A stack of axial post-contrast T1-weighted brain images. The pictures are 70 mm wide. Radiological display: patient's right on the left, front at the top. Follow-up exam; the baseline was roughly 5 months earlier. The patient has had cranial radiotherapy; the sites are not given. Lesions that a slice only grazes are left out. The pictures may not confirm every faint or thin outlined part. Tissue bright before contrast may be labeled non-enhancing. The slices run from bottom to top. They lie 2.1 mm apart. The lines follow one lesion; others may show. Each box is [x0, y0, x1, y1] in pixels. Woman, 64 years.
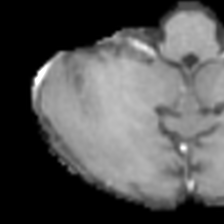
Slice 1: the lesion has no outline here.
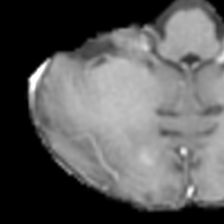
Slice 2: 6 × 4 mm, faint, box [138, 151, 154, 165].
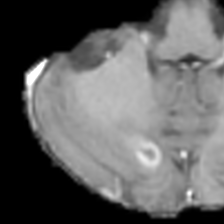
Slice 3: 10 × 8 mm, with a non-enhancing core, box [134, 140, 161, 167].
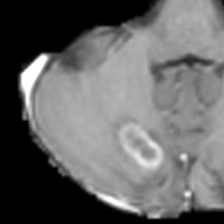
Slice 4: 17 × 10 mm, with a non-enhancing core, box [122, 124, 165, 169].
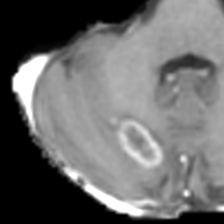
Slice 5: 18 × 11 mm, with a non-enhancing core, box [118, 120, 163, 167].
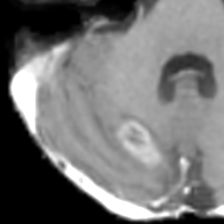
Slice 6: 16 × 10 mm, with a non-enhancing core, box [118, 122, 158, 165].
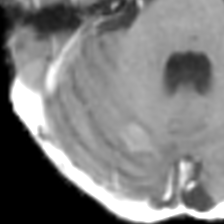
Slice 7: 8 × 6 mm, faint, box [125, 124, 143, 149].
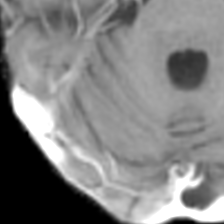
Slice 8: the lesion has no outline here.
- There is a metastatic lesion in the right cerebellar hemisphere.
- It measures 18 × 11 mm in the axial plane and 12 mm in total height, with a volume of 1.0 mL.
- The non-enhancing core makes up 22% of its volume.